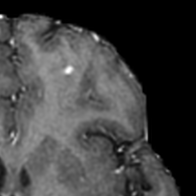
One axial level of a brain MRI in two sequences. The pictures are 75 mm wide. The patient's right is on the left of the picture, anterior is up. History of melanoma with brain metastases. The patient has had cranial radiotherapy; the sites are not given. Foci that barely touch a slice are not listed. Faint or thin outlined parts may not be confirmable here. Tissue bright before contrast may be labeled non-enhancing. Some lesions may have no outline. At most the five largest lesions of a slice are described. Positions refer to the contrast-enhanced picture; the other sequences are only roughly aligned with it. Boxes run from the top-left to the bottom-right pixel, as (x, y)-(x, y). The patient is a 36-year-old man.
Post-contrast T1-weighted image.
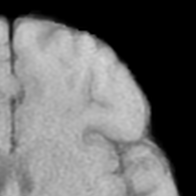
Unenhanced T1-weighted image.
- In the left frontal lobe there is an enhancing metastasis, 5 × 4 mm. In the picture: box (63, 65)-(75, 75).